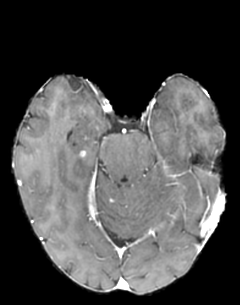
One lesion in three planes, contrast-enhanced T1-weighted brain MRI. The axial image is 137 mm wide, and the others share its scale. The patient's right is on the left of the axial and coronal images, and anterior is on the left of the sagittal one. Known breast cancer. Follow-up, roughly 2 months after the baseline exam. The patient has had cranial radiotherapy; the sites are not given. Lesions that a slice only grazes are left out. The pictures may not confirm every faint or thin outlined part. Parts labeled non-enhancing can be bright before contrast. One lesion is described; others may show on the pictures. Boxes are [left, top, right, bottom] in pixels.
Axial: 6 × 5 mm, box [78, 150, 87, 158].
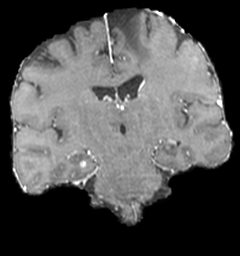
Coronal: 8 × 6 mm, box [78, 157, 87, 171].
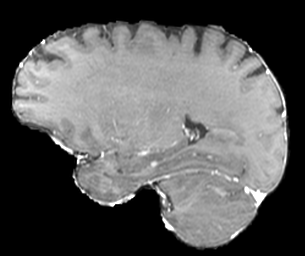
Sagittal: 9 × 6 mm, box [150, 156, 158, 171].
The images show a lesion in the right temporal lobe. Overall size: 6 × 5 mm axially, 8 mm craniocaudally; volume 0.10 mL. The part labeled non-enhancing makes up 84% of its volume.